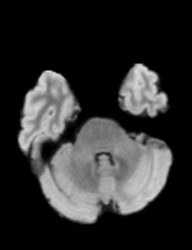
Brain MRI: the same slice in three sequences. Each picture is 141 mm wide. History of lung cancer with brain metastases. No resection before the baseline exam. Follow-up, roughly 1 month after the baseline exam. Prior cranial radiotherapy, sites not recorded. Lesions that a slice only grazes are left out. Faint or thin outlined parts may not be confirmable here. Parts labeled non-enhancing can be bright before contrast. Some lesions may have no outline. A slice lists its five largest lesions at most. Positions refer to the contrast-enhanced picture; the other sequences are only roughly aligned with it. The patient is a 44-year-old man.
FLAIR image.
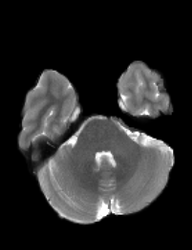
T2-weighted image.
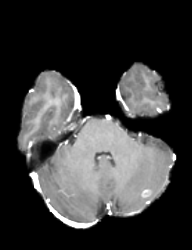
Post-contrast T1-weighted image.
An enhancing metastasis in the left cerebellar hemisphere measures 9 × 7 mm. Its center does not enhance.